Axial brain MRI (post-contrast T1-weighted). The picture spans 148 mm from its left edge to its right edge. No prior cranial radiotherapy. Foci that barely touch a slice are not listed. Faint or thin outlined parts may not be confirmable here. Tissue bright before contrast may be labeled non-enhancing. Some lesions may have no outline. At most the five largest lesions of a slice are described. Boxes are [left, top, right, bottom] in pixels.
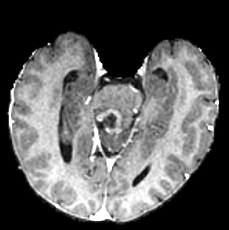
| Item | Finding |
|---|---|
| Cavity | on the right, 9 × 8 mm; box [96, 117, 109, 128] |
| Lesion 1 | enhancement along the surgical cavity in the brainstem, 19 × 15 mm, rim-enhancing; box [96, 109, 122, 134] |